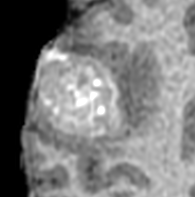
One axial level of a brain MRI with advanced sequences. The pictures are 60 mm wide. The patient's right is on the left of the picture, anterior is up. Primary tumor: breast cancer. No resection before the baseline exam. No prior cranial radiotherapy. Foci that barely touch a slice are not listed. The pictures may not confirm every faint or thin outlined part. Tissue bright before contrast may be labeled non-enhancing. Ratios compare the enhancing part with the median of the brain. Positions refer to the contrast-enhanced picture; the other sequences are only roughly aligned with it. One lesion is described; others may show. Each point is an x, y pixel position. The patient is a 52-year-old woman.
Post-contrast T1-weighted image.
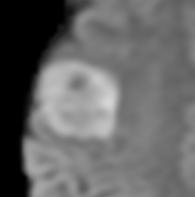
Diffusion-weighted image.
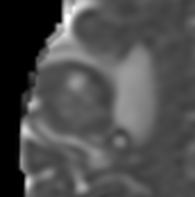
ADC map.
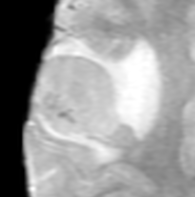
Susceptibility-weighted image.
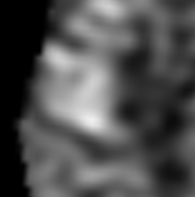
ASL perfusion image.
Findings: There is an enhancing mass in the right frontoparietal region, measuring 33 × 25 mm. A small part of it does not enhance. Position: (77, 92). The ADC of the enhancing part is about 1.1 times that of brain. The ASL signal of the enhancing part is about 1.5 times that of brain.